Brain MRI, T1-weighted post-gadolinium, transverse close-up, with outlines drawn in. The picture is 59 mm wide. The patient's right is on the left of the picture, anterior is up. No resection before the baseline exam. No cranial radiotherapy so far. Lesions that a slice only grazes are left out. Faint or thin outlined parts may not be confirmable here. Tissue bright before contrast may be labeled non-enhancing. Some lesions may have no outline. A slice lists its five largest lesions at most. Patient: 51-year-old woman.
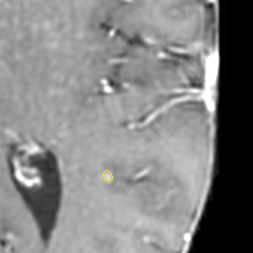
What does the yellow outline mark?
There is a lesion in the left temporal lobe, measuring 2 mm. It barely stands out from the surrounding brain here.